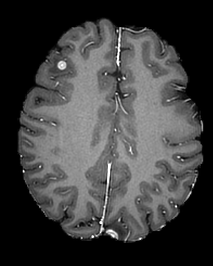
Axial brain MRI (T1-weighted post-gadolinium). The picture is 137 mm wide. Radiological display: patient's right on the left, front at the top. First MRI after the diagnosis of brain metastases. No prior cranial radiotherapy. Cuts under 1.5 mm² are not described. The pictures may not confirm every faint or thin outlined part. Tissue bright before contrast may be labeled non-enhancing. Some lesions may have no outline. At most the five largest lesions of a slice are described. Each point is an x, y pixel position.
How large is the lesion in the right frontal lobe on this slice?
About 8 × 6 mm.
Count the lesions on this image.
Two: 8 × 6 mm in the right frontal lobe and 9 × 5 mm in the paramedian parieto-occipital region.